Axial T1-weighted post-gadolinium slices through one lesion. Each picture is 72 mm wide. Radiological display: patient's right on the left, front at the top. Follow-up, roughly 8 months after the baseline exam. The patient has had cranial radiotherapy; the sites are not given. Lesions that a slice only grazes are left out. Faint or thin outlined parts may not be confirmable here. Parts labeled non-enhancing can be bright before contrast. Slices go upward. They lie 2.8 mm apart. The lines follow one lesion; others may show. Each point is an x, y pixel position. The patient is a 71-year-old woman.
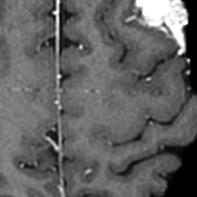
Slice 1: the lesion has no outline here.
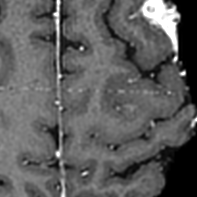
Slice 2: 4 mm, faint, (129, 105).
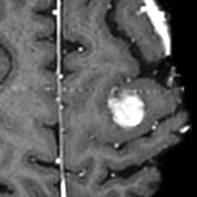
Slice 3: 17 × 13 mm, (127, 108).
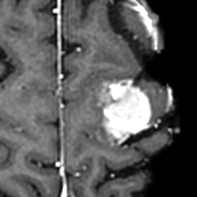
Slice 4: 26 × 23 mm in two parts, parts at (127, 110) and (100, 138).
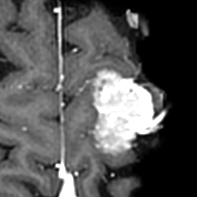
Slice 5: 30 × 23 mm, (125, 109).
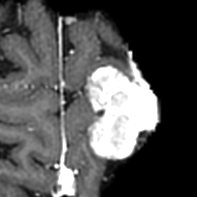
Slice 6: 40 × 28 mm, (125, 108).
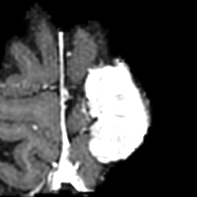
Slice 7: 37 × 26 mm, (121, 120).
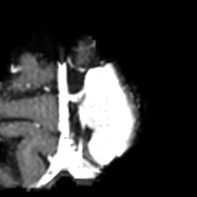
Slice 8: 37 × 20 mm, (105, 109).
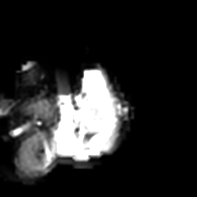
Slice 9: 30 × 17 mm, (96, 108).
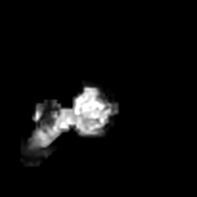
Slice 10: 17 × 15 mm, (93, 111).
The images show a metastasis in the left frontoparietal region. Overall size: 40 × 28 mm axially, 24 mm craniocaudally; volume 9.0 mL.